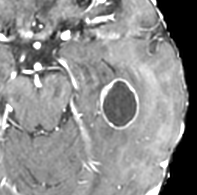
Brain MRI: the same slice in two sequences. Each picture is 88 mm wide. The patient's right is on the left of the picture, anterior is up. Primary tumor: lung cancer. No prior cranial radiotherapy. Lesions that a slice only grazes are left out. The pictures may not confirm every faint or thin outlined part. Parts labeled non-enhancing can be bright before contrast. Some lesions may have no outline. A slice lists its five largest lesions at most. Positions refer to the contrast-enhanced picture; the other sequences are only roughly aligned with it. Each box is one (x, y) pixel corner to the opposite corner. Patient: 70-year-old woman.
Post-contrast T1-weighted image.
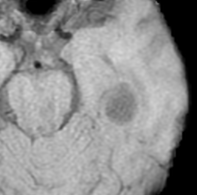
Unenhanced T1-weighted image.
- In the left temporal lobe there is a ring-enhancing metastasis, 24 × 20 mm. It enhances as a rim around a non-enhancing center. Location in the picture: box (98, 78) to (140, 131).